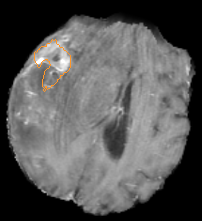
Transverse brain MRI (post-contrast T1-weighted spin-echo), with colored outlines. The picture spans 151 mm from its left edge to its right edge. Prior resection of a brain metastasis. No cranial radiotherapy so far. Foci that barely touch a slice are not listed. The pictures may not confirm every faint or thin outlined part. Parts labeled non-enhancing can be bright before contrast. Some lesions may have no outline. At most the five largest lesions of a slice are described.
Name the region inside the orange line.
A resection cavity of 37 × 28 mm lies in the right cerebral hemisphere.